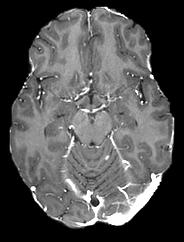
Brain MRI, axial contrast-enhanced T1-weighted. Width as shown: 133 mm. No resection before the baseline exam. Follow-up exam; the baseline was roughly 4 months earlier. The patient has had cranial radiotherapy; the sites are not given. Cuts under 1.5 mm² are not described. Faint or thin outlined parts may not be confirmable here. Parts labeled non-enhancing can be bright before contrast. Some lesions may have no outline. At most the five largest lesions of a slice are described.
{"lesion 1": "enhancing lesion in the left medial cerebellum, 5 mm"}